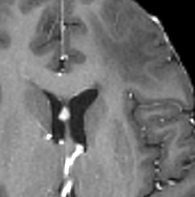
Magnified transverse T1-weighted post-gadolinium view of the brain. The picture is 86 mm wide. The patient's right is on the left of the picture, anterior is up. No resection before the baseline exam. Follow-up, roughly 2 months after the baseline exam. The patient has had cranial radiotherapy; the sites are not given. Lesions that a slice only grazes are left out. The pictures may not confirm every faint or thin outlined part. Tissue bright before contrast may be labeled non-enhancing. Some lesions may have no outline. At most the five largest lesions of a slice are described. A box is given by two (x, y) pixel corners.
An enhancing nodule near the midline measures 6 × 5 mm. Position: box (59, 108)-(70, 121).